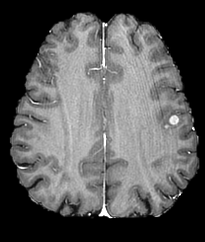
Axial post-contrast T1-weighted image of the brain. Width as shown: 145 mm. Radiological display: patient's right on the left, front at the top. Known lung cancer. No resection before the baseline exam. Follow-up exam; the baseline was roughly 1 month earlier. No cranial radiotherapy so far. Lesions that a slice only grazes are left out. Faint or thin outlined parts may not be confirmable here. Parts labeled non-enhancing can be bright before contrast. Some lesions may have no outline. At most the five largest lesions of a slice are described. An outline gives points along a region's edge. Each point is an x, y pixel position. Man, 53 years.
- There is an enhancing lesion in the left frontoparietal region, measuring 13 × 8 mm in two parts. In the picture: parts at outline 166,123 170,125 170,127 169,127 168,129 165,129 164,128 164,125 165,125 and outline 171,115 177,115 180,118 180,122 178,125 171,125 169,123 169,118.